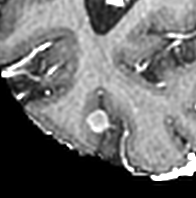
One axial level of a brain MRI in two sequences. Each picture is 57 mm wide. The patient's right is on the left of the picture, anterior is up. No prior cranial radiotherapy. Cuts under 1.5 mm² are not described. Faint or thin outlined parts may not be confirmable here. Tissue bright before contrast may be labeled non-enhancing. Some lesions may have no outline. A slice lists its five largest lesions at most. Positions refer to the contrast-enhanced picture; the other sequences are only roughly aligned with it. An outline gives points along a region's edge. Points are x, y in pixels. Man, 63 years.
T1-weighted post-gadolinium image.
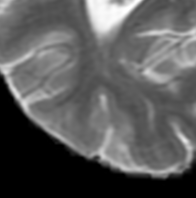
T2-weighted image.
There is a metastasis in the right parieto-occipital region, measuring 7 × 7 mm. Position: outline 95,109 102,109 111,120 101,136 93,134 84,122.